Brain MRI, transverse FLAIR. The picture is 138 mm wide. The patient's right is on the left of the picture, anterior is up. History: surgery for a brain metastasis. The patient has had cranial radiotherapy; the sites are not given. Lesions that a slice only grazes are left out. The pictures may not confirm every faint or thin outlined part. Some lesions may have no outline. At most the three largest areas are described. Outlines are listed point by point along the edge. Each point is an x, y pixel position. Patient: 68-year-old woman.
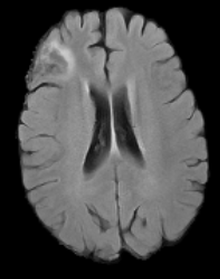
Bright signal of 28 × 22 mm borders the surgical cavity in the right frontal lobe. Extent of the bright signal: outline 51,39 56,39 64,47 72,49 78,56 79,69 69,80 54,79 49,76 49,73 54,71 56,68 64,68 67,66 64,59 57,52 44,50 44,44.